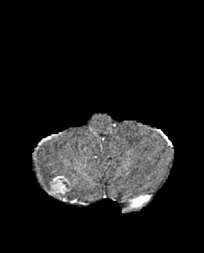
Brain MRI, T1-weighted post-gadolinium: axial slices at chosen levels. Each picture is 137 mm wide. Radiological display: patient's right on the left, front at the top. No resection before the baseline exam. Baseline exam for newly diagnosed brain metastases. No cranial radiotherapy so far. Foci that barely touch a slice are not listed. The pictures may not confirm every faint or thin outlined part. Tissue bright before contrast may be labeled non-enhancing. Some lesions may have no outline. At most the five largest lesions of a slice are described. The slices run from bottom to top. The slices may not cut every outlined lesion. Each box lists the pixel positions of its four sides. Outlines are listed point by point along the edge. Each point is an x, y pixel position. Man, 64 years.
Slice 1: Enhancing lesion in the right cerebellar hemisphere, 17 × 14 mm, box left=49, top=176, right=71, bottom=196.
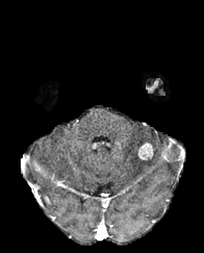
Slice 2: Enhancing lesion in the left cerebellar hemisphere, 13 × 11 mm, box left=137, top=142, right=154, bottom=161.
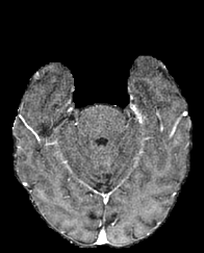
Slice 3: No lesion marked on this slice.
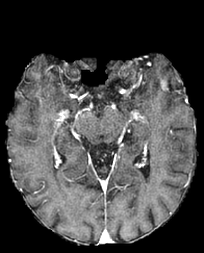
Slice 4: No metastasis is outlined at this level.
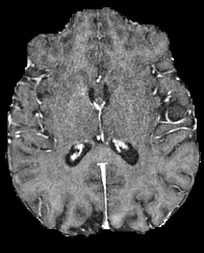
Slice 5: No metastasis recorded here.
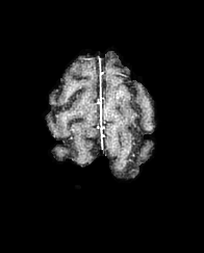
Slice 6: Enhancing lesion in the left frontal lobe, 7 × 4 mm, box left=115, top=91, right=124, bottom=99.
Findings: Number of metastases: three; total tumor volume 2.5 mL. The largest by volume lies in the right cerebellar hemisphere and measures 17 × 14 mm. Supratentorial: one; infratentorial: two.
Impression: Multiple brain metastases.